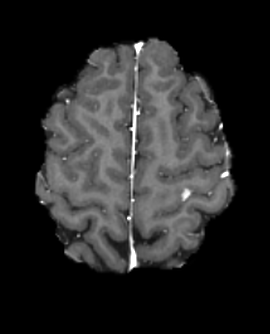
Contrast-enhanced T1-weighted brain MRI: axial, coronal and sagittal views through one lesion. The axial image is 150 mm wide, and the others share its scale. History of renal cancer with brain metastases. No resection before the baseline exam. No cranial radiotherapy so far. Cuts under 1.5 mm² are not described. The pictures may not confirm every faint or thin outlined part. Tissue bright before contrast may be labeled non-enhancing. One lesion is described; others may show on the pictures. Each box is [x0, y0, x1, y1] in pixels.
Axial: 8 × 6 mm, box [181, 189, 193, 201].
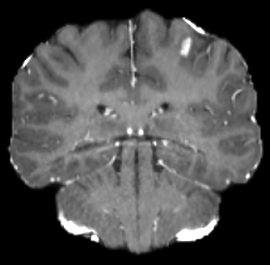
Coronal: 12 × 8 mm, box [180, 38, 193, 57].
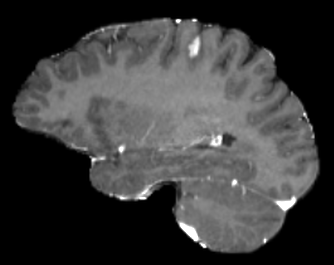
Sagittal: 14 × 7 mm, box [189, 35, 201, 59].
There is a metastasis in the left frontoparietal region. It measures 8 × 6 mm in the axial plane and 13 mm in total height, with a volume of 0.27 mL.